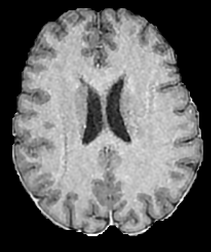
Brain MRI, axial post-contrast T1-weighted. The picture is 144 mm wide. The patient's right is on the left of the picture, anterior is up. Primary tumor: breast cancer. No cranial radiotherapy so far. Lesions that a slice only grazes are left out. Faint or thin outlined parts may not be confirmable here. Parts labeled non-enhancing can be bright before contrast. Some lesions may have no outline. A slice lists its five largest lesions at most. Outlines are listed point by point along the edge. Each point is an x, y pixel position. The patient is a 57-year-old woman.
Findings: Four lesions are outlined on this slice. A sheet-like enhancing lesion, 91 mm from end to end in six parts, lies over the right cerebral hemisphere. Position: largest parts at outline 12,145 14,145 14,160 12,158 and (35, 200) and outline 86,233 99,233 96,234 94,236 88,236. A plaque-like enhancing deposit over the left cerebral hemisphere measures 70 mm from end to end in four parts. In the picture: largest parts at outline 149,226 151,226 151,228 149,228 148,230 147,230 146,232 144,233 142,233 138,235 128,235 128,233 130,233 131,232 139,232 141,231 143,229 143,228 145,229 and (175, 208) and outline 195,174 197,174 197,177 194,180 194,182 189,190 189,192 187,193 183,201 177,206 179,202 179,200 182,198 182,196 187,188 187,186 194,178. Over the left frontoparietal region there is a plaque-like enhancing deposit, 13 mm from end to end in two parts. In the picture: parts at outline 190,98 192,98 192,101 193,102 194,102 194,104 195,106 192,104 192,103 190,101 and outline 197,112 199,112 199,115 197,115. A metastatic lesion at the surface of the left temporoparietal region measures 6 × 2 mm. In the picture: outline 199,130 201,131 201,138 199,137.
Impression: Multiple brain metastases.